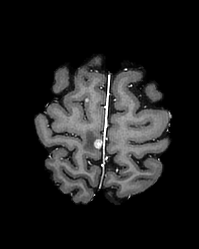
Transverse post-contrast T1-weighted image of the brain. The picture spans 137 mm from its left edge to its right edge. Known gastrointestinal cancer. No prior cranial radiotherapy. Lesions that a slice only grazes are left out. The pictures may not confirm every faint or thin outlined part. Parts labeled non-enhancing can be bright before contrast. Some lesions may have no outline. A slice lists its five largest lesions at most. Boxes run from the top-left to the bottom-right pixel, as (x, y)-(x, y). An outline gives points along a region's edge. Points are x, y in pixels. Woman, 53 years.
Findings: Two lesions are outlined on this slice. There is an enhancing lesion in the right frontal lobe, measuring 3 mm. Position: box (85, 98)-(89, 102). An enhancing metastasis, 8 × 7 mm, lies in the right cerebral hemisphere. Location in the picture: outline (95, 138) (104, 140) (100, 150) (92, 146).
Impression: Multiple brain metastases.